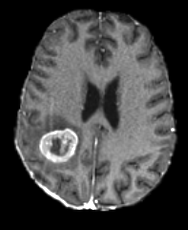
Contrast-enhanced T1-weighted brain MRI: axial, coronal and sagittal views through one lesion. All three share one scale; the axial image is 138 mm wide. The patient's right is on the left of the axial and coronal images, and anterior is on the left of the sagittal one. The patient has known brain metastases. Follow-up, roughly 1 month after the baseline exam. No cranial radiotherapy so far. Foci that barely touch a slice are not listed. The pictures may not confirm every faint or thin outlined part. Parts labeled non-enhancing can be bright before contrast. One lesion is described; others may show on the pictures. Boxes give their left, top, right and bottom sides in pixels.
Axial: 31 × 27 mm, box left=39, top=128, right=79, bottom=163.
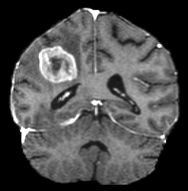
Coronal: 34 × 29 mm, box left=38, top=45, right=77, bottom=85.
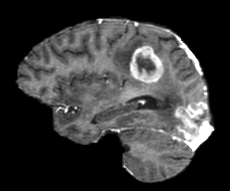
Sagittal: 31 × 25 mm, box left=129, top=45, right=163, bottom=85.
{"lesion": "metastatic lesion in the right frontoparietal region", "size": "31 × 27 mm axial, 29 mm high, 11 mL", "part labeled non-enhancing": "68%"}